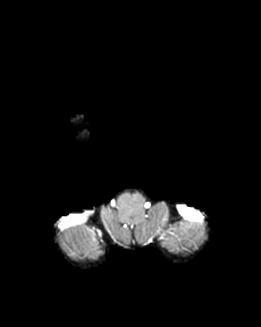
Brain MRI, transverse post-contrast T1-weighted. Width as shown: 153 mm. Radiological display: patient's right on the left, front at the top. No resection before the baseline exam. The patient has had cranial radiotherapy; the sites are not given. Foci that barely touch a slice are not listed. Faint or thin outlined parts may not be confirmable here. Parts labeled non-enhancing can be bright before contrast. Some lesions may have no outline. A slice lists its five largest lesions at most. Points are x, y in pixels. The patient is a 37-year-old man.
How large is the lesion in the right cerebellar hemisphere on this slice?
About 6 × 5 mm.
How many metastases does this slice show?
One: 6 × 5 mm in the right cerebellar hemisphere.
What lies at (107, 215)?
An enhancing metastasis in the right cerebellar hemisphere measures 6 × 5 mm.